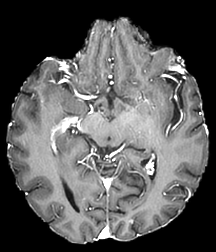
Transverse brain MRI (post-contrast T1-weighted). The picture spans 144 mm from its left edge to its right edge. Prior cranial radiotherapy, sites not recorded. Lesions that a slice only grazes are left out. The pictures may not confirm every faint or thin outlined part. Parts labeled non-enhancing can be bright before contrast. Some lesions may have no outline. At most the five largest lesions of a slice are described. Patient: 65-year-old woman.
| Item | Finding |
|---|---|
| Lesion 1 | enhancing lesion in the left occipital lobe, 4 mm |